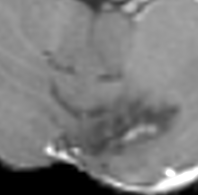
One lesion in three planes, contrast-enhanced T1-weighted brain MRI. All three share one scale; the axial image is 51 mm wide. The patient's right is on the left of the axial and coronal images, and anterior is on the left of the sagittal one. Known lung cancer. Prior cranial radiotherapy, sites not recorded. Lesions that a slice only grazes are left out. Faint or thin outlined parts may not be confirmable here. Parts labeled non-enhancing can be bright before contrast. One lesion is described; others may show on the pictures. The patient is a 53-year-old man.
Axial: 9 × 4 mm, faint.
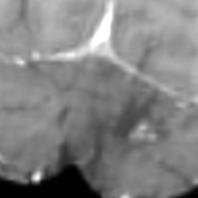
Coronal: 7 × 6 mm, faint.
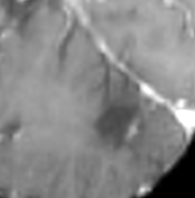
Sagittal: 7 × 3 mm, faint.
There is enhancing tissue at the cavity margin in the left cerebellar hemisphere. It extends over 9 mm in the axial plane and 8 mm in height; volume 0.09 mL.